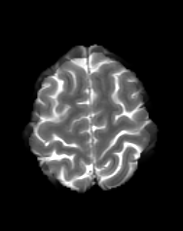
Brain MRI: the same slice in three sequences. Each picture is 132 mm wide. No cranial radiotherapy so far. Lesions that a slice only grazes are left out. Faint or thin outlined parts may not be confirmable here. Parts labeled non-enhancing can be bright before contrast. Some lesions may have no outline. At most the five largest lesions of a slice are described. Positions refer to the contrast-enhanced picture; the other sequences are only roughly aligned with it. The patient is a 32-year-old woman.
T2-weighted image.
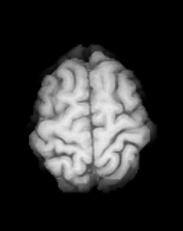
Pre-contrast T1-weighted image.
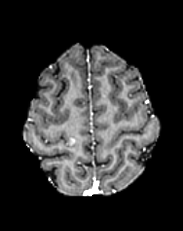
Post-contrast T1-weighted image.
{"lesion 1": "enhancing lesion in the right frontoparietal region, 7 × 6 mm"}